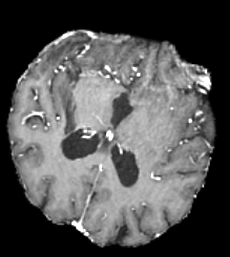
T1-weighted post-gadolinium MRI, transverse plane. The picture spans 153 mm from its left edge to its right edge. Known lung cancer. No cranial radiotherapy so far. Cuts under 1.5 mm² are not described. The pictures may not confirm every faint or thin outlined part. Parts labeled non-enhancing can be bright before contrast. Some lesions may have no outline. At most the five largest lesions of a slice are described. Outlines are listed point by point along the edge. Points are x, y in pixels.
{"cavity": "in the right cerebral hemisphere, 16 × 16 mm; outline 70,58 75,58 75,60 81,66 82,72 79,75 78,79 74,82 68,82 66,68 61,66 60,64 61,61 66,61 65,63 68,67 72,71 73,71 74,69 71,66 69,60", "lesion 1": "enhancement along the surgical cavity in the right cerebral hemisphere, 9 × 5 mm, faint; outline 66,61 70,61 71,62 71,64 74,67 75,71 71,71 70,69 68,68 67,65 66,64 64,64 65,63"}